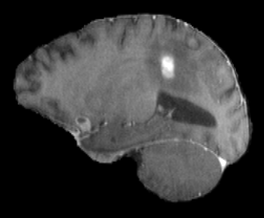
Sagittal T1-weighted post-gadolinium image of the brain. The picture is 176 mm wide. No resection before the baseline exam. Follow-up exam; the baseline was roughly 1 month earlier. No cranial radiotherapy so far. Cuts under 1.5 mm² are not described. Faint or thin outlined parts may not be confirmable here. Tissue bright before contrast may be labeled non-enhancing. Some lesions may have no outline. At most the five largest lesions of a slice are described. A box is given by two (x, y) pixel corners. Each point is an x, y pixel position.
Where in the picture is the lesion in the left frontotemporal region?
Box (75, 115)-(91, 131).
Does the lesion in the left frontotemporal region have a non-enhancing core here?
Yes, a non-enhancing core is outlined in it.
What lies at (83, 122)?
There is a metastasis in the left frontotemporal region, measuring 13 × 10 mm. A non-enhancing core lies within it.